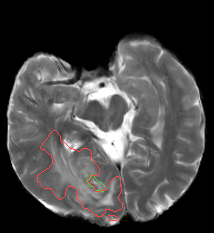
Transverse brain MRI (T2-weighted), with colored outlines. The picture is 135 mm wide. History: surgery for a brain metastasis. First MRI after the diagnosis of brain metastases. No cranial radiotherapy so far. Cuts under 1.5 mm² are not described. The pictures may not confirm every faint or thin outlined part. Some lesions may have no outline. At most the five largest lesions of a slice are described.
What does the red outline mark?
T2-bright signal (edema or treatment change), covering 12.8 cm² of this slice.
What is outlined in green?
There is a surgical cavity in the right parieto-occipital region, 13 × 7 mm on this slice.